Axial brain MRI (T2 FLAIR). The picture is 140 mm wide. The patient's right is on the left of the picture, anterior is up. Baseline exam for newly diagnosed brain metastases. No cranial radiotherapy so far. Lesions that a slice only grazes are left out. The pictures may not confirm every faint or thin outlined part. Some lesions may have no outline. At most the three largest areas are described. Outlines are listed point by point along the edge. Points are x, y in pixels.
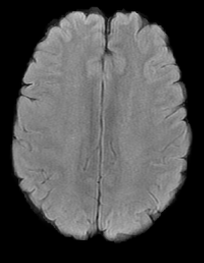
Edema of 10 × 9 mm surrounds a 4 mm lesion in the left frontal lobe. Extent of the bright signal: outline 146,64 149,64 155,68 155,75 152,78 146,78 143,73.